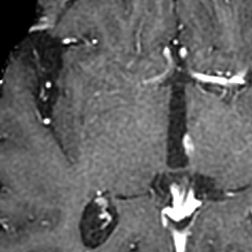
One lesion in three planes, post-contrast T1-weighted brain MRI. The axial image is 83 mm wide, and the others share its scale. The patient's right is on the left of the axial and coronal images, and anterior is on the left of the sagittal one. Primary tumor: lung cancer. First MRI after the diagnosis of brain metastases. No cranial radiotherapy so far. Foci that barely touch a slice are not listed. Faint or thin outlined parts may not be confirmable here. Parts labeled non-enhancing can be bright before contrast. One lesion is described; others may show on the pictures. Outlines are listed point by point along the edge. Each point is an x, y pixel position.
Axial: 8 × 4 mm, outline 185,134 189,134 196,144 193,157 189,157 185,153 183,146.
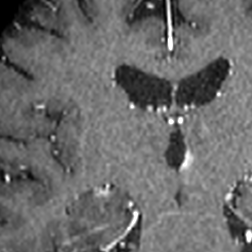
Coronal: 8 × 5 mm, outline 185,151 191,151 196,155 196,162 192,165 190,172 179,172 178,167 185,156.
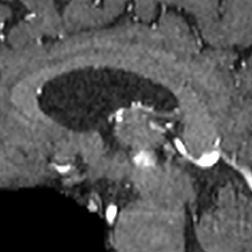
Sagittal: 8 × 7 mm, outline 138,151 148,151 153,156 155,165 152,170 143,172 134,165 132,158.
There is a metastasis near the midline. It measures 8 × 4 mm in the axial plane and 7 mm in total height, with a volume of 0.11 mL.